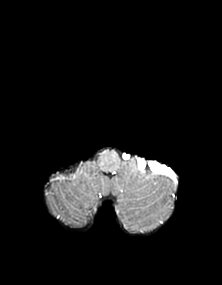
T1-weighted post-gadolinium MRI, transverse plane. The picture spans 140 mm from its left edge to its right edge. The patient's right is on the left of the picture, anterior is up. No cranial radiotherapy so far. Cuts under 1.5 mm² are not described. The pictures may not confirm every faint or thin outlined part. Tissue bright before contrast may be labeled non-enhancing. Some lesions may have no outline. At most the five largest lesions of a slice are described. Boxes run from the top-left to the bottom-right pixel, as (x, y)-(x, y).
{"lesion 1": "poorly enhancing lesion in the right cerebellar hemisphere, 2 mm; box (55, 188)-(57, 190)"}